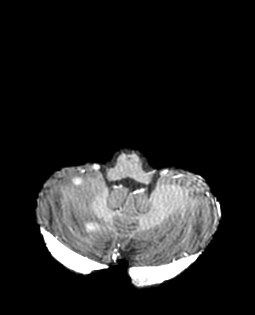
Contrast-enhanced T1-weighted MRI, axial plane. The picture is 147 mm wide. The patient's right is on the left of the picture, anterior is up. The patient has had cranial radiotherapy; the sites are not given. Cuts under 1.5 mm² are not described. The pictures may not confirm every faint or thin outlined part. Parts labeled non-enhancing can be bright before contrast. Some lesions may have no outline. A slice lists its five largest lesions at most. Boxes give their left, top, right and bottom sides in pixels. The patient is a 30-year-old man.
Findings: Two metastases lie at this level. In the right cerebellar hemisphere there is an enhancing lesion, 5 × 5 mm. In the picture: box left=73, top=177, right=81, bottom=185. In the right cerebellar hemisphere there is a metastatic lesion, 7 × 5 mm. Position: box left=86, top=223, right=98, bottom=231.
Impression: Multiple brain metastases.